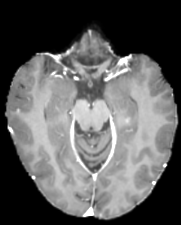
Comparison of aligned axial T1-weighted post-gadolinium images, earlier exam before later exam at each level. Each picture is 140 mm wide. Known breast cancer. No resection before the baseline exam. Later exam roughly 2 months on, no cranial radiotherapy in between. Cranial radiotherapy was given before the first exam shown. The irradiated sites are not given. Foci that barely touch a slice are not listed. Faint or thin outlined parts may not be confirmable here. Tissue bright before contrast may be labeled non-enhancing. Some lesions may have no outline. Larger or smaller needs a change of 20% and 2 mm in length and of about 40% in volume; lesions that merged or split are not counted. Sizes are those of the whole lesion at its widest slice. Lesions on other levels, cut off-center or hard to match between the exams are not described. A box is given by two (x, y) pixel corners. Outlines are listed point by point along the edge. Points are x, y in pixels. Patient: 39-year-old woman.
Level 1, earlier: lesion in the left cerebral hemisphere, 6 mm, outline (127, 117) (130, 117) (130, 121) (127, 123) (126, 122) (125, 122) (125, 119); lesion in the right temporal lobe, 4 mm, box (16, 109)-(20, 112).
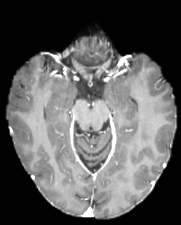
Level 1, later: the lesion in the left cerebral hemisphere has no outline now; it measured 6 mm; the lesion in the right temporal lobe is not outlined any more (4 mm before).
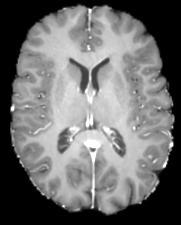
Level 2, earlier: lesion in the left temporoparietal region, 4 mm, box (147, 155)-(152, 158); lesion near the midline, 3 mm, faint, box (98, 158)-(100, 160).
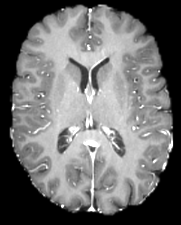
Level 2, later: the lesion in the left temporoparietal region is not outlined any more (4 mm before); the lesion near the midline has no outline now; it measured 3 mm.
{"changes": "four no longer outlined"}